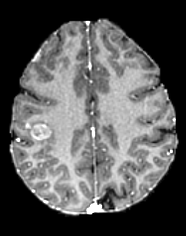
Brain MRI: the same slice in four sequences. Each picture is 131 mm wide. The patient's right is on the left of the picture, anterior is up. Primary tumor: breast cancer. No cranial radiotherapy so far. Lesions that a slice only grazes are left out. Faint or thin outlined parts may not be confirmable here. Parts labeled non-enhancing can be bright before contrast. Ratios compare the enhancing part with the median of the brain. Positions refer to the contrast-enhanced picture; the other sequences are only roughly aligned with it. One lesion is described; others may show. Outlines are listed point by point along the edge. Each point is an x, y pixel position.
Contrast-enhanced T1-weighted image.
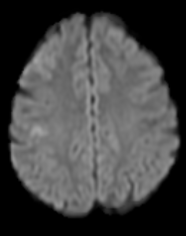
Diffusion-weighted image.
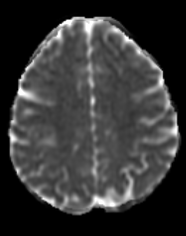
ADC map.
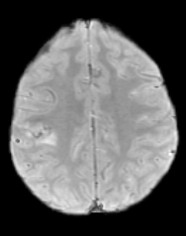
Susceptibility-weighted image.
Findings: In the right frontoparietal region there is a metastasis, 21 × 13 mm. It has a non-enhancing center. In the picture: outline 38,123 47,124 53,130 53,134 48,139 44,140 33,139 33,137 31,136 31,130 27,129 25,127 25,124 30,124 32,127 34,124. The ADC of the enhancing part is about 1.0 times that of brain.